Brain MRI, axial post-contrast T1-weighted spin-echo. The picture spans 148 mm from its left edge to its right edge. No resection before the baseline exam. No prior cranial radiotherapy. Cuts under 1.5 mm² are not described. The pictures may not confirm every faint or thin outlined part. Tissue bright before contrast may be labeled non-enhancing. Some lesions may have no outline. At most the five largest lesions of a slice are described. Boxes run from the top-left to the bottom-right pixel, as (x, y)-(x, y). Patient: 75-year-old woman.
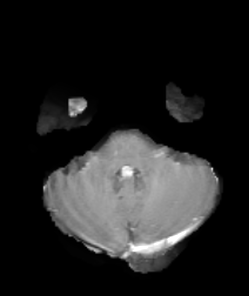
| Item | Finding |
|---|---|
| Lesion 1 | enhancing lesion near the midline, 9 × 7 mm; box (122, 166)-(133, 176) |